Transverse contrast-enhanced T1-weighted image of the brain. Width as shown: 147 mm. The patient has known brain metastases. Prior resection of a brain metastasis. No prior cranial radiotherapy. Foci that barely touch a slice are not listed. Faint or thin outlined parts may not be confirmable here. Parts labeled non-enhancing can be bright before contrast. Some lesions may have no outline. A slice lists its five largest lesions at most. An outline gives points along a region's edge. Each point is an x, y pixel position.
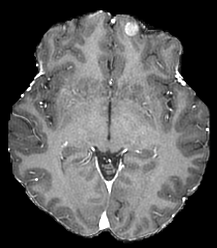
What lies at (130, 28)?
An enhancing lesion, 10 × 10 mm, lies in the left frontal lobe.
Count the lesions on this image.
One: 10 × 10 mm in the left frontal lobe.